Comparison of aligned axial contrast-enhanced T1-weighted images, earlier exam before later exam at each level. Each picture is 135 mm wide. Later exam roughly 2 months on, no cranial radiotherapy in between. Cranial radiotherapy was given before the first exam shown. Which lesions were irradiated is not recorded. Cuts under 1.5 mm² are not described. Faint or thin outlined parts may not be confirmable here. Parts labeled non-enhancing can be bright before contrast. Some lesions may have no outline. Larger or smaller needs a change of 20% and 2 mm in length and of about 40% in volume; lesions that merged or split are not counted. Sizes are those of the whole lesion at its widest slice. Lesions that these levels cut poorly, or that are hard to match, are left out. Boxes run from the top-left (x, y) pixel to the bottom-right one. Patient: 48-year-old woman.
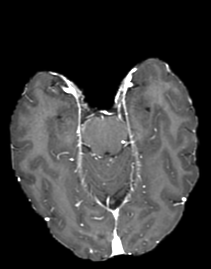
Level 1, earlier: lesion in the posterior fossa, near the midline, 4 mm, box (110, 158) to (112, 161); lesion in the right occipital lobe, 5 mm, box (90, 248) to (93, 253).
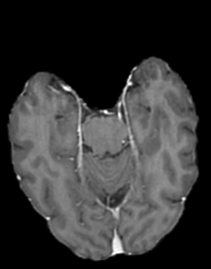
Level 1, later: the lesion in the posterior fossa, near the midline is not outlined any more (4 mm before); the lesion in the right occipital lobe is no longer outlined (previously 5 mm).
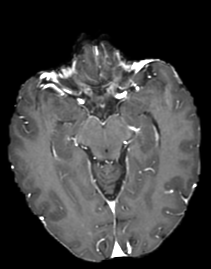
Level 2, earlier: lesion in the left temporo-occipital region, 5 mm, box (166, 190) to (173, 193).
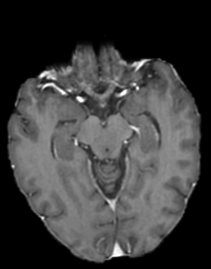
Level 2, later: the lesion in the left temporo-occipital region is no longer outlined (previously 5 mm).
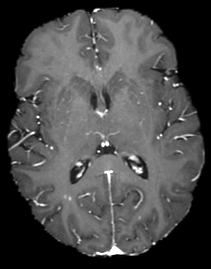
Level 3, earlier: lesion in the right parietal lobe, 6 mm, parts at box (64, 195) to (67, 199) and box (69, 196) to (72, 201); lesion in the left parieto-occipital region, 3 mm, box (138, 217) to (141, 220).
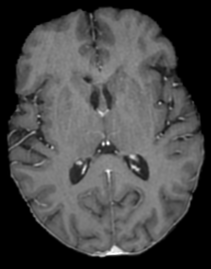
Level 3, later: the lesion in the right parietal lobe has no outline now; it measured 6 mm; the lesion in the left parieto-occipital region has no outline now; it measured 3 mm.
Among the lesions described: five no longer outlined.